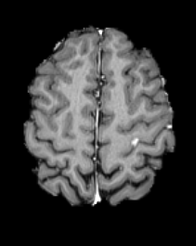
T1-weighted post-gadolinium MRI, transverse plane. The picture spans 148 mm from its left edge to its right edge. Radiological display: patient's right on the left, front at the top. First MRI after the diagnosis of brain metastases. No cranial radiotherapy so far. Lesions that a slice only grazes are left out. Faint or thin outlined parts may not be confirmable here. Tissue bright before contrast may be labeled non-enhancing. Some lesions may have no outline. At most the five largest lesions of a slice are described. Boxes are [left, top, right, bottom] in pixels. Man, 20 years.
Findings: An enhancing nodule, 9 × 6 mm, lies in the left frontoparietal region. Position: box [131, 137, 139, 147].
Impression: Metastasis in the left frontoparietal region.